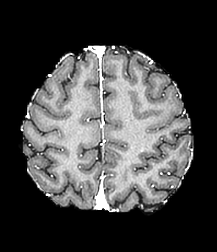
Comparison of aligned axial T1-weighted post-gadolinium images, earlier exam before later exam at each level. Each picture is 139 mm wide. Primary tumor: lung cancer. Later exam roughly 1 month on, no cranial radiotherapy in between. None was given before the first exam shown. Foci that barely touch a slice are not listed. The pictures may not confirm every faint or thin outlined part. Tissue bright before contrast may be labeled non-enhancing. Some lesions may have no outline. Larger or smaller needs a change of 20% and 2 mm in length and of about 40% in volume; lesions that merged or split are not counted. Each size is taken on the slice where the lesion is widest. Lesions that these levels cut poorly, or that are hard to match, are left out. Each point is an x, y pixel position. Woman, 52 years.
Level 1, earlier: lesion in the left frontoparietal region, 2 mm, (140, 150).
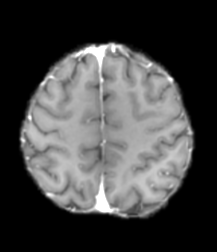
Level 1, later: the lesion in the left frontoparietal region has no outline now; it measured 2 mm.
Among the lesions described: one no longer outlined.